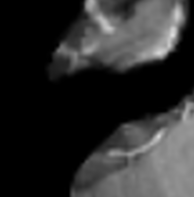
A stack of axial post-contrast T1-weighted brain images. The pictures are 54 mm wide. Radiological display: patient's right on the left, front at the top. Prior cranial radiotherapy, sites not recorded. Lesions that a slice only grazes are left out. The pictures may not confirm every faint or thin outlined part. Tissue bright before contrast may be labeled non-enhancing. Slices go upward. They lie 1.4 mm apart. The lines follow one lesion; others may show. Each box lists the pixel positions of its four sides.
Slice 1: the lesion has no outline here.
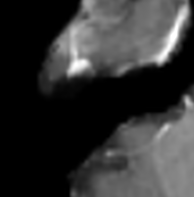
Slice 2: 8 × 5 mm, box left=67, top=59, right=93, bottom=80.
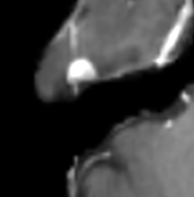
Slice 3: 10 × 8 mm, box left=67, top=59, right=95, bottom=85.
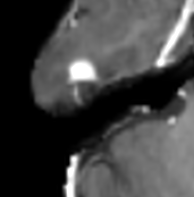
Slice 4: 8 × 7 mm, box left=67, top=59, right=95, bottom=80.
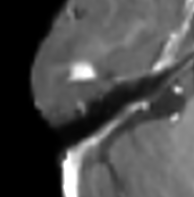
Slice 5: 8 × 7 mm, box left=70, top=60, right=95, bottom=80.
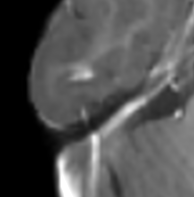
Slice 6: 7 × 6 mm, box left=70, top=62, right=95, bottom=80.
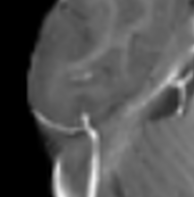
Slice 7: 5 mm, faint, box left=76, top=70, right=92, bottom=80.
The images show a metastasis in the right temporal lobe. It measures 10 × 8 mm in the axial plane and 8 mm in total height, with a volume of 0.24 mL.